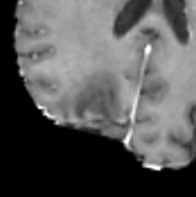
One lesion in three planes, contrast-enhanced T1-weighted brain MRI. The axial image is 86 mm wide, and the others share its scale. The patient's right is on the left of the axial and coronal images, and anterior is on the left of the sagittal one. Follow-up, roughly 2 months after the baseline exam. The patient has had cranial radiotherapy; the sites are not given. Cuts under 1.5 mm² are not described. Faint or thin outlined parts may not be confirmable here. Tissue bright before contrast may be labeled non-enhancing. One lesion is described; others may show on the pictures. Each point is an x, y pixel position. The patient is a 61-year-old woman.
Axial: 23 × 11 mm in two parts, faint, parts at (93, 118) and (120, 119).
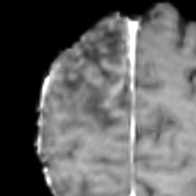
Coronal: 29 × 22 mm in two parts, faint, parts at (108, 76) and (118, 112).
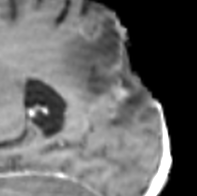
Sagittal: 36 × 15 mm, faint, (117, 93).
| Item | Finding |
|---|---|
| Lesion | enhancing tissue at the cavity margin in the right parieto-occipital region |
| Size | 23 mm in the axial plane and 34 mm in height, 2.0 mL |